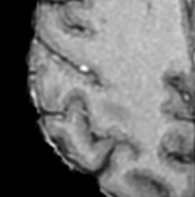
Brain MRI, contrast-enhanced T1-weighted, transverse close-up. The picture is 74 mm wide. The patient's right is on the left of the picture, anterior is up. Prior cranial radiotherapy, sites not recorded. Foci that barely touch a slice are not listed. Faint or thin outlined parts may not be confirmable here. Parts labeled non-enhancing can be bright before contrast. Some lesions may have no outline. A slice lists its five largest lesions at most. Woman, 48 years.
An enhancing lesion in the right frontoparietal region measures 4 mm.